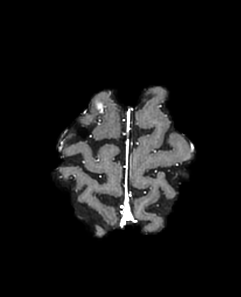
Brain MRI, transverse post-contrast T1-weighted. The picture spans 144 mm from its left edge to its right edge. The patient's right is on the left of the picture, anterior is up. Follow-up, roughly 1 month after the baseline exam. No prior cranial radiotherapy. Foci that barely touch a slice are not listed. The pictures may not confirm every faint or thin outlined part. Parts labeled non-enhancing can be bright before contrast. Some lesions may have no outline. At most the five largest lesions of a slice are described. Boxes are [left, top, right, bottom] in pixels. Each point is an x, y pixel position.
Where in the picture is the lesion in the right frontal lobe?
Box [94, 99, 104, 113].
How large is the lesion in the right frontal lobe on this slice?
About 9 × 6 mm.
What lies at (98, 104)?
In the right frontal lobe there is a lesion, 9 × 6 mm. It has a part labeled non-enhancing.